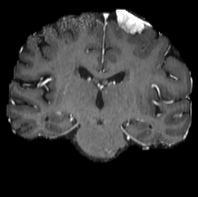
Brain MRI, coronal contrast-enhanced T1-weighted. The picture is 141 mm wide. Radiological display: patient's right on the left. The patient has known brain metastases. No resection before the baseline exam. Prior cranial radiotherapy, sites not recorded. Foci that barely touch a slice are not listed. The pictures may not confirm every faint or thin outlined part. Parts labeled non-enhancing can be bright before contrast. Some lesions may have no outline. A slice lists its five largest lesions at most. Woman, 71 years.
There is a metastasis in the left frontoparietal region, measuring 27 × 15 mm.